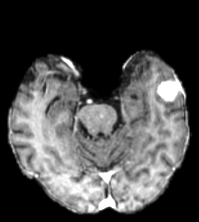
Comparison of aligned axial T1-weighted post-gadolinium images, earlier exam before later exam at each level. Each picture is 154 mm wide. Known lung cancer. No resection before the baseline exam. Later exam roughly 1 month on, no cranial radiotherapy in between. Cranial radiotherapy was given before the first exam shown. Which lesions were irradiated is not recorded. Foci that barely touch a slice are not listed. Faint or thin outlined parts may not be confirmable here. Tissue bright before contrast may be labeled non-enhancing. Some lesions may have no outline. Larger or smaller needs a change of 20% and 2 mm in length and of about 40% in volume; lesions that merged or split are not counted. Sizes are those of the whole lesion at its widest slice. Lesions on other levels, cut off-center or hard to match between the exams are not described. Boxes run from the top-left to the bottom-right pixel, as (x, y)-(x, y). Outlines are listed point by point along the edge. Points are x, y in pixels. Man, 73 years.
Level 1, earlier: lesion in the brainstem, 4 mm, faint, box (100, 114)-(104, 119).
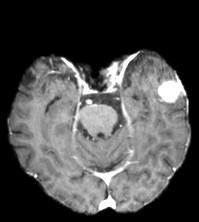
Level 1, later: the lesion in the brainstem is no longer outlined (previously 4 mm).
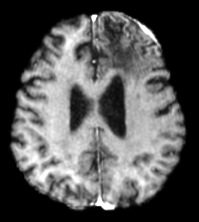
Level 2, earlier: lesion over the left frontal region, 33 mm, outline (133, 19) (136, 19) (137, 21) (139, 21) (143, 25) (147, 26) (147, 27) (154, 33) (154, 35) (159, 44) (157, 44) (151, 37) (149, 37) (149, 36) (141, 28) (140, 28) (140, 26).
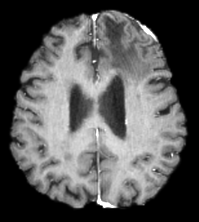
Level 2, later: the lesion over the left frontal region decreased from 33 to 20 mm (volume 1.3 to 0.56 mL), outline (140, 24) (143, 26) (146, 26) (146, 27) (154, 34) (156, 37) (157, 42) (153, 40) (153, 38) (150, 35) (142, 29) (140, 26) (139, 26).
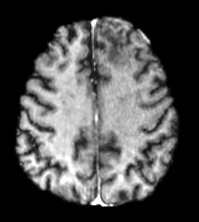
Level 3, earlier: no outline yet at the place of the later lesion.
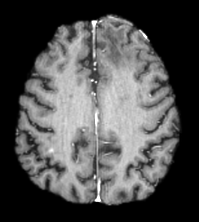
Level 3, later: the lesion in the right parietal lobe has newly appeared (6 mm), outline (52, 147) (54, 149) (54, 153) (49, 154) (48, 150).
Outlined metastases on the whole exam: two earlier, two now. Their total volume went from 1.3 to 0.60 mL. Among the lesions described: one smaller, one new and one no longer outlined.